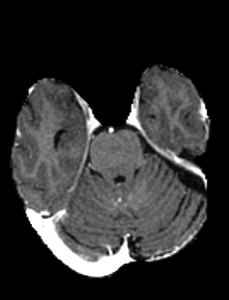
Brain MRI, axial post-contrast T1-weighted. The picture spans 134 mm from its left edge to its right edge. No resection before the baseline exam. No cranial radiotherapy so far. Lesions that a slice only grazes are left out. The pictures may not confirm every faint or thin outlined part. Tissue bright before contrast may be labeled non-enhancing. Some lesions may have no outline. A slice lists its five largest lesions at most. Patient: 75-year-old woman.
Over the left temporal region there is a thin, surface-based enhancing metastasis, 15 mm long and up to 5 mm thick.